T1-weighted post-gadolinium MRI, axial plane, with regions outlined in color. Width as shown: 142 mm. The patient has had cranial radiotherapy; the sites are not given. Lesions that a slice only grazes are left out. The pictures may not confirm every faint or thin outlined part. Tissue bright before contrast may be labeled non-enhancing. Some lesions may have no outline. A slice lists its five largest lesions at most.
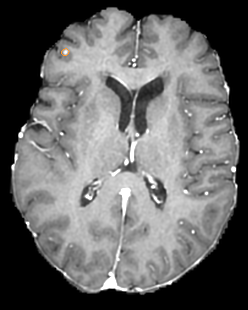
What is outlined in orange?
An enhancing metastasis, 4 mm, lies in the right frontal lobe.